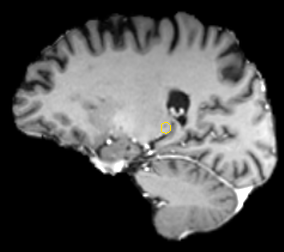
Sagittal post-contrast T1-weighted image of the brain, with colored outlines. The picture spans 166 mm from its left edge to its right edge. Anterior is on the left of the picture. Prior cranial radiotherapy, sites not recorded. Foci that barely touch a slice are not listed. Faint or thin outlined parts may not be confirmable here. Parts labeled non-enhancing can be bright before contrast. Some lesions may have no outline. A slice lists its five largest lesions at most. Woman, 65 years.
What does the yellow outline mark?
In the right deep gray matter there is a poorly enhancing lesion, 6 × 6 mm.